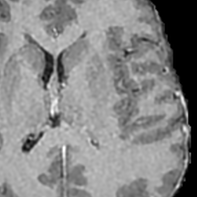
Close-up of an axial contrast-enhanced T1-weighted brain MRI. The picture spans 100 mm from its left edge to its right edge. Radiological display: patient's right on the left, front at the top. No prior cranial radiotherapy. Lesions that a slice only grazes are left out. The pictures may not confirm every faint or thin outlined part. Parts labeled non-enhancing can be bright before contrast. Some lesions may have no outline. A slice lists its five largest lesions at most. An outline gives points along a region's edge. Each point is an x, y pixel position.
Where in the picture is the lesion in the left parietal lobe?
Outline 177,130 180,131 181,136 177,139 179,142 177,144 172,141 172,138 176,136 174,135 174,132.
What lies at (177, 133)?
There is a metastatic lesion in the left parietal lobe, measuring 7 × 4 mm. It has a part labeled non-enhancing.
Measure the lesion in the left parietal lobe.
About 7 × 4 mm.